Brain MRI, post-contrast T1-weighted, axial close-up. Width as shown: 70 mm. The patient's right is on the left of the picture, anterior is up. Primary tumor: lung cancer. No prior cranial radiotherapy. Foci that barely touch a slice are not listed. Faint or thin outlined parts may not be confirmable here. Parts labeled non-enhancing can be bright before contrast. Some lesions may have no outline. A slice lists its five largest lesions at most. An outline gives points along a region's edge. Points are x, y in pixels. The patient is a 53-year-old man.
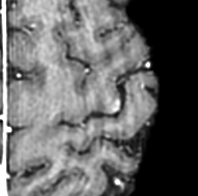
- A metastasis in the left frontoparietal region measures 5 × 4 mm. In the picture: outline 117,98 120,99 120,109 119,111 113,112 110,105.